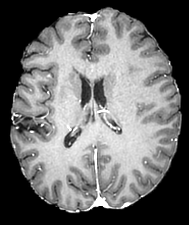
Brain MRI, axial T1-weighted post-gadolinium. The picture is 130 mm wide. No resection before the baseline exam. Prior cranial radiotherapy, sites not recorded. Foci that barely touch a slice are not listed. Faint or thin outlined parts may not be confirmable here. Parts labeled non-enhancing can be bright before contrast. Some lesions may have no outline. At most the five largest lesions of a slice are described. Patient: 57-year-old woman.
- An enhancing nodule in the right frontal lobe measures 4 mm.